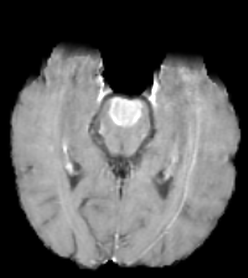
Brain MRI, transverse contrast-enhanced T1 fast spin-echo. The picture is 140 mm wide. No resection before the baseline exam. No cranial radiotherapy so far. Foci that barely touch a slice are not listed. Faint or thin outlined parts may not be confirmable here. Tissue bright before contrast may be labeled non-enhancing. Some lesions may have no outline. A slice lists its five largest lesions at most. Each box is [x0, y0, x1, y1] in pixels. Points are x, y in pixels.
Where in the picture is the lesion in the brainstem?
Box [113, 100, 140, 124].
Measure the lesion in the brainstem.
About 17 × 12 mm.
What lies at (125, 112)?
A ring-enhancing lesion in the brainstem measures 17 × 12 mm. Its center does not enhance.